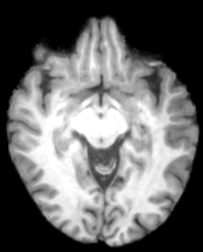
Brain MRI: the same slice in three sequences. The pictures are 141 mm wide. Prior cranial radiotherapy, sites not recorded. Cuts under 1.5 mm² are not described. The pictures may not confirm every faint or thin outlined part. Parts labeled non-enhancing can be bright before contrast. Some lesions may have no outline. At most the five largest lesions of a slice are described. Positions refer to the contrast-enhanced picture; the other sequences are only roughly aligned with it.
Pre-contrast T1-weighted image.
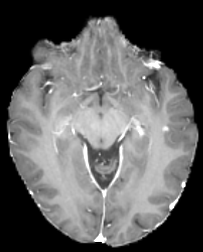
T1-weighted post-gadolinium image.
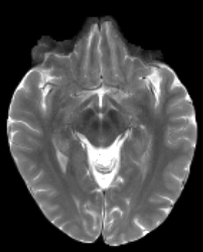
T2-weighted image.
Findings: An enhancing lesion in the left temporal lobe measures 6 × 5 mm.
Impression: Enhancing metastasis in the left temporal lobe.